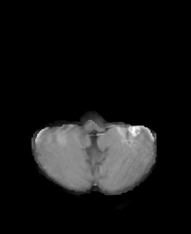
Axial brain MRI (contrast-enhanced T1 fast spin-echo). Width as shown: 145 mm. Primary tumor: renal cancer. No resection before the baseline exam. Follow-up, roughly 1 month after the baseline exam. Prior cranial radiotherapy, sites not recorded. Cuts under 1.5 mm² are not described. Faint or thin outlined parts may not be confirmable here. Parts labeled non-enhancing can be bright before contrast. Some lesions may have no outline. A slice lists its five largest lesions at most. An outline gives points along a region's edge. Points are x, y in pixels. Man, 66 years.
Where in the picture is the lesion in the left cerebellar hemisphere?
Outline 128,124 139,125 140,131 132,135 127,129.
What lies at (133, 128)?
An enhancing nodule in the left cerebellar hemisphere measures 10 × 9 mm.
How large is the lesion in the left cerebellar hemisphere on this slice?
About 10 × 9 mm.